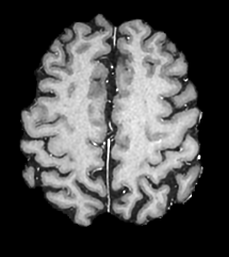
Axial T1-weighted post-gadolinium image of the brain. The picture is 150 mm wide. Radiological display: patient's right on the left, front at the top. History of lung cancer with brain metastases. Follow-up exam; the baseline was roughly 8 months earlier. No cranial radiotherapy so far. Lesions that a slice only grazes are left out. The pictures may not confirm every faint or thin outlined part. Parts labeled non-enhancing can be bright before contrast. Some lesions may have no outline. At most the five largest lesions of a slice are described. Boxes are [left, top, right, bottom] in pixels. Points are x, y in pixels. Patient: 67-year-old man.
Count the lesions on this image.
One: 3 mm in the left frontoparietal region.
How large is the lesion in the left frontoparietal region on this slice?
About 3 mm.
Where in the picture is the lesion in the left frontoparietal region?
Box [157, 139, 161, 143].